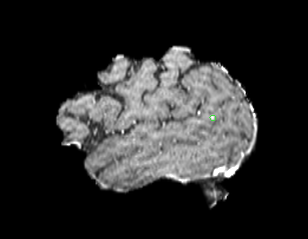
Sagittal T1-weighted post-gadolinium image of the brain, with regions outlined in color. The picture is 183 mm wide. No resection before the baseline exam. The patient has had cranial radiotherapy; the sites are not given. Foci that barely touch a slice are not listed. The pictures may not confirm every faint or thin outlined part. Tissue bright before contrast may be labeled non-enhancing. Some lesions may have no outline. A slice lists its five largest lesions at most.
Green: tumor.
- There is an enhancing nodule in the left temporoparietal region, measuring 3 mm.